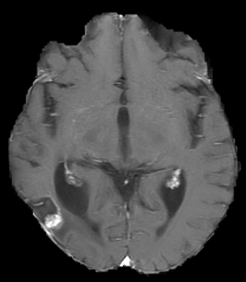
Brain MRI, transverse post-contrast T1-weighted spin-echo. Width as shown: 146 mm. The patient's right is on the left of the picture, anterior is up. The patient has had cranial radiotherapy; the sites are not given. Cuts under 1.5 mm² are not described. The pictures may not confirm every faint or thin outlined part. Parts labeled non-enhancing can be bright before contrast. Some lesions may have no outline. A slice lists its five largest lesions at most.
There is a surgical cavity in the right cerebral hemisphere, 22 × 16 mm on this slice. In the right cerebral hemisphere there is enhancing tissue at the cavity margin, 24 × 15 mm in three parts.